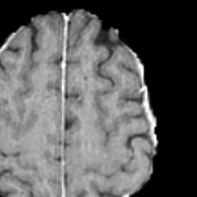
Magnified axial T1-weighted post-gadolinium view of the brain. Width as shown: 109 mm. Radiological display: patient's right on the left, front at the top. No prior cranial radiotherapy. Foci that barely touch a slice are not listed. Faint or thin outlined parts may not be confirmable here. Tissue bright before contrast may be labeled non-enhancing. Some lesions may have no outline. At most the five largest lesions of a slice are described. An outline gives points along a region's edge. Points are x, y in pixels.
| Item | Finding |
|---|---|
| Lesion 1 | plaque-like enhancing deposit on both sides of the midline, 20 mm long and up to 4 mm thick in the part shown; outline 19,28 24,28 24,33 21,34 18,37 13,38 11,40 10,43 10,49 6,49 4,51 4,53 0,55 0,47 6,42 7,39 11,36 12,33 14,33 18,30 |
| Lesion 2 | sheet-like enhancing lesion over the left frontoparietal region, 68 mm from end to end in three parts; parts at outline 131,51 141,60 143,66 143,83 146,85 147,92 150,95 150,108 155,117 155,134 156,141 158,142 156,145 155,155 153,149 155,146 151,142 151,137 149,134 149,124 147,123 146,116 141,113 143,100 143,90 141,82 139,80 141,77 134,72 134,68 137,65 133,62 133,57 130,54 and outline 151,161 153,161 153,167 151,167 and outline 153,168 153,172 151,172 151,169 |